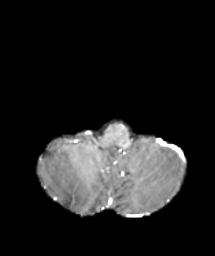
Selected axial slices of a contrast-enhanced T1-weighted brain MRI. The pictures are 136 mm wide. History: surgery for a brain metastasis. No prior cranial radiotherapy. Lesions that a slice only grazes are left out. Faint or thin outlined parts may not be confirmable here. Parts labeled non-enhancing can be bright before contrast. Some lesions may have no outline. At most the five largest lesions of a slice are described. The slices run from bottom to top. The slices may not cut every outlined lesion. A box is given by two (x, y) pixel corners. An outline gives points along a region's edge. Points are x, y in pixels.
Slice 1: No metastasis recorded here.
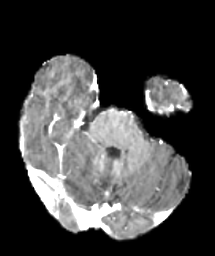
Slice 2: No metastasis is outlined at this level.
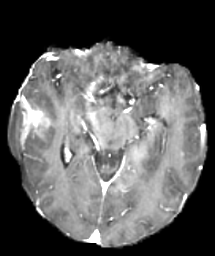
Slice 3: Poorly enhancing lesion in the left temporal lobe, 4 mm, (182, 153); surgical cavity in the right cerebral hemisphere, 28 × 23 mm.
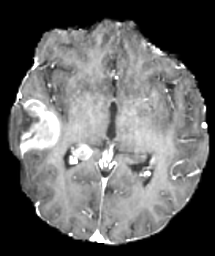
Slice 4: Metastasis in the right cerebral hemisphere, 16 × 11 mm; surgical cavity in the right cerebral hemisphere, 37 × 30 mm.
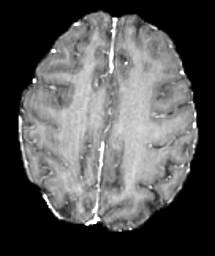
Slice 5: No lesion marked on this slice.
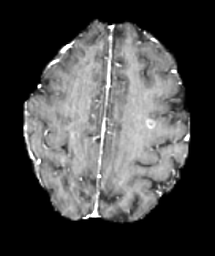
Slice 6: Enhancing nodule in the left frontal lobe, 9 × 6 mm.
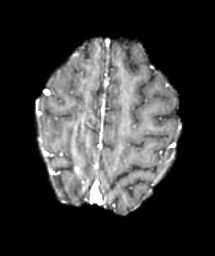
Slice 7: No metastasis recorded here.
Findings: The exam shows three outlined metastases, 1.2 mL in all. The largest by volume, 16 × 11 mm, is in the right cerebral hemisphere. Surgical cavity in the right cerebral hemisphere, 37 × 31 mm, with no outlined tumor touching it.
Impression: Multiple brain metastases.